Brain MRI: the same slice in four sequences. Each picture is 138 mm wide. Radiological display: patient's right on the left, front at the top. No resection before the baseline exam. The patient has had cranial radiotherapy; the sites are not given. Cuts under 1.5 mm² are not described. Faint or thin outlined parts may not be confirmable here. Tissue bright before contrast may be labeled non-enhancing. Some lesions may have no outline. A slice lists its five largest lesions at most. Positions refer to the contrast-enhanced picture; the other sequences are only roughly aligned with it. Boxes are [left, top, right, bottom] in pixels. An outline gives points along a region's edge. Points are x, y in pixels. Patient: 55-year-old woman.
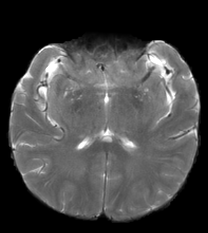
T2-weighted image.
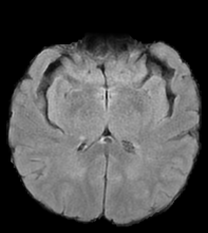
T2 FLAIR image.
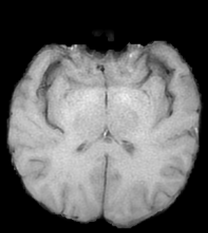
Pre-contrast T1-weighted image.
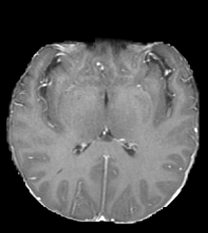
T1-weighted post-gadolinium image.
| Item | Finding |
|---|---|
| Lesion 1 | plaque-like enhancing deposit over the right cerebral hemisphere, 70 mm from end to end in five parts, faint; largest parts at (40, 201) and box [61, 214, 65, 217] and box [80, 221, 92, 222] |
| Lesion 2 | thin, surface-based enhancing metastasis over the left cerebral hemisphere, 104 mm from end to end in six parts; largest parts at box [117, 221, 136, 224] and (157, 210) and outline 198,149 197,151 197,156 194,160 194,164 192,165 192,167 189,171 185,186 182,188 182,190 178,196 167,207 164,207 161,209 175,192 177,188 182,184 182,181 184,179 184,176 185,175 185,171 187,169 187,167 189,165 191,160 191,155 194,152 194,150 |